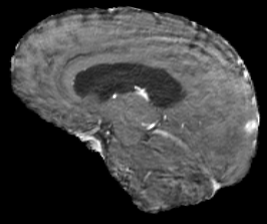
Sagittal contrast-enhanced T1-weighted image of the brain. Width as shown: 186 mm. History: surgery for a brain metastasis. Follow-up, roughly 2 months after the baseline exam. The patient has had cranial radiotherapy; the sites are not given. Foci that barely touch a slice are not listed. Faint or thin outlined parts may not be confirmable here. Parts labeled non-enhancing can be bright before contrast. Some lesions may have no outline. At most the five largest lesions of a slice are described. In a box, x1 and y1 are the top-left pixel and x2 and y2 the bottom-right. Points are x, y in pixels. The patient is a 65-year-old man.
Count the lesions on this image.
One: 14 × 10 mm in the left parieto-occipital region.
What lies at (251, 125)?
There is a metastatic lesion in the left parieto-occipital region, measuring 14 × 10 mm.